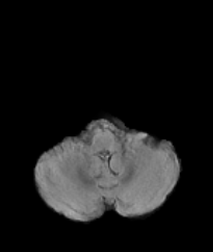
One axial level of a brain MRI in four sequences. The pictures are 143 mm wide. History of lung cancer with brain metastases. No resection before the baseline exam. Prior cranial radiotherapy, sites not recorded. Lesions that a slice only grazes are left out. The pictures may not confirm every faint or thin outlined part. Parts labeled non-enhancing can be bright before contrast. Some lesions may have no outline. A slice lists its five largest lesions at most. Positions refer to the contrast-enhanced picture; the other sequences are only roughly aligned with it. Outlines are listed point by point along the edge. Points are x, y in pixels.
T2 FLAIR image.
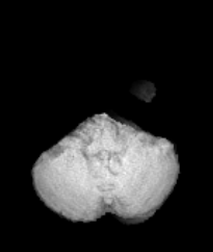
Unenhanced T1-weighted image.
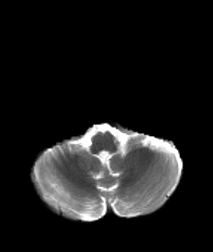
T2-weighted image.
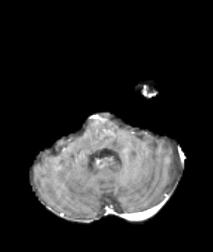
Post-contrast T1-weighted image.
There is an enhancing metastasis in the cerebellum near the midline, measuring 7 × 5 mm. A non-enhancing core lies within it. No surrounding edema is seen on this slice. Location in the picture: outline (95, 159) (101, 160) (105, 166) (98, 168) (97, 162).